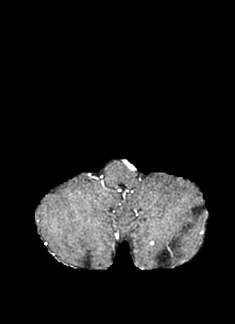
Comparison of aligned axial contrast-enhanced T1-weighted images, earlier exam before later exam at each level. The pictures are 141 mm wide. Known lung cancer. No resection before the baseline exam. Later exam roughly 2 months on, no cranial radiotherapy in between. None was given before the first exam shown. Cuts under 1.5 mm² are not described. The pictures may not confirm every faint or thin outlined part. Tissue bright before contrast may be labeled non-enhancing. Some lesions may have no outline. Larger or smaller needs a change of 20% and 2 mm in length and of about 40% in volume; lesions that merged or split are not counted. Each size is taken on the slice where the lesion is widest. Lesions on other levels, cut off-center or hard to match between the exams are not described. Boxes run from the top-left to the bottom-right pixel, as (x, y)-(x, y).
Level 1, earlier: lesion in the left cerebellar hemisphere, 4 mm, box (150, 240)-(154, 246).
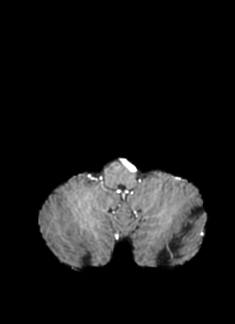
Level 1, later: the lesion in the left cerebellar hemisphere has no outline now; it measured 4 mm.
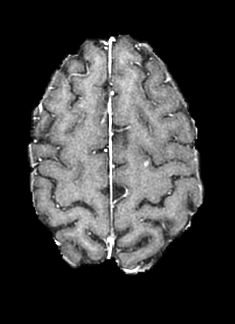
Level 2, earlier: lesion in the left frontal lobe, 5 mm, box (143, 161)-(149, 167).
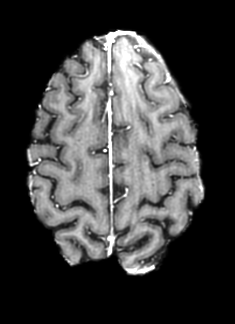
Level 2, later: the lesion in the left frontal lobe is smaller: 2 mm, previously 5 mm, box (146, 162)-(148, 165).
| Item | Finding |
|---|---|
| Changes | one smaller, one no longer outlined |